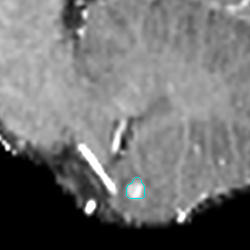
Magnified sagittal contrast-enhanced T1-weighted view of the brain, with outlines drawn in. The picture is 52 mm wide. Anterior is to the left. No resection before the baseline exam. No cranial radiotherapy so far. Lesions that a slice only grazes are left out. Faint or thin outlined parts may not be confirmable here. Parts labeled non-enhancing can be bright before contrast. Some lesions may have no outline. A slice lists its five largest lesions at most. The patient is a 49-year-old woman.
Cyan: tumor.
{"lesion 1": "enhancing lesion in the right medial cerebellum, 5 mm"}